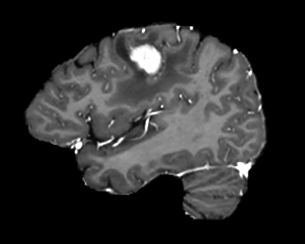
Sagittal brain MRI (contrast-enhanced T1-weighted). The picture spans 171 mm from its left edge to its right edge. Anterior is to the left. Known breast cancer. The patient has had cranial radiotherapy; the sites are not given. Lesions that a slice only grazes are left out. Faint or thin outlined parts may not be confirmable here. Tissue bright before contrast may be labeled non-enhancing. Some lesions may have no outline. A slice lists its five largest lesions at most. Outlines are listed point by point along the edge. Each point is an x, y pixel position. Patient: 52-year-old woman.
- In the right frontoparietal region there is an enhancing lesion, 21 × 16 mm. Location in the picture: outline 145,44 155,46 161,53 161,68 154,75 140,70 130,60 130,46.